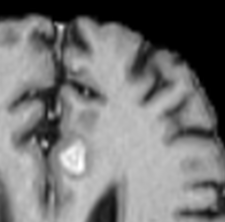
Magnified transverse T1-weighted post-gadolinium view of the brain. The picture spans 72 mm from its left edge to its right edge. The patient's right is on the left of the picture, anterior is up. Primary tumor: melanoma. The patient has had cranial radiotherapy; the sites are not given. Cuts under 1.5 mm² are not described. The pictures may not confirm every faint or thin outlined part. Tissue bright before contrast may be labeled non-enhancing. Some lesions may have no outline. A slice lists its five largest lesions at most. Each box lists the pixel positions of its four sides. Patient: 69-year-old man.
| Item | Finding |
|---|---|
| Lesion 1 | metastasis in the left frontal lobe, 11 × 9 mm, with a part labeled non-enhancing; box left=61, top=140, right=85, bottom=173 |
| Lesion 2 | metastasis in the paramedian frontal region, 2 mm; box left=72, top=65, right=76, bottom=70 |